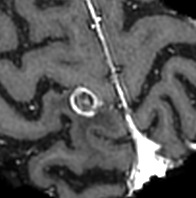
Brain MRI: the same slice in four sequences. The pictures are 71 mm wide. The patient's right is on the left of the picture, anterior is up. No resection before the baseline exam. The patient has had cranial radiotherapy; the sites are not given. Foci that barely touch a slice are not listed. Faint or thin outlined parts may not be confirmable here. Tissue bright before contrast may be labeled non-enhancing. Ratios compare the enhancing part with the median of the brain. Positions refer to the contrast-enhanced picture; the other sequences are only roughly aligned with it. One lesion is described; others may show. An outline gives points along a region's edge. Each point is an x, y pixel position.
T1-weighted post-gadolinium image.
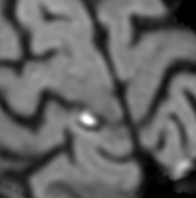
Diffusion-weighted image.
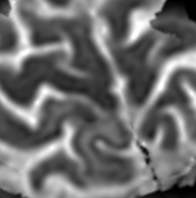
ADC map.
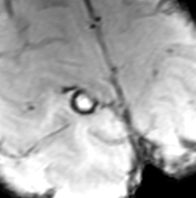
Susceptibility-weighted image.
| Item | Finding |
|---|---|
| Lesion | metastatic lesion in the right frontoparietal region, 12 × 11 mm, rim-enhancing; outline (78, 86) (91, 89) (100, 98) (100, 109) (95, 116) (90, 118) (80, 116) (69, 105) (69, 95) |
| ADC | ratio 1.0 |